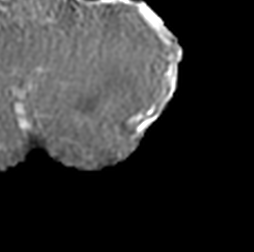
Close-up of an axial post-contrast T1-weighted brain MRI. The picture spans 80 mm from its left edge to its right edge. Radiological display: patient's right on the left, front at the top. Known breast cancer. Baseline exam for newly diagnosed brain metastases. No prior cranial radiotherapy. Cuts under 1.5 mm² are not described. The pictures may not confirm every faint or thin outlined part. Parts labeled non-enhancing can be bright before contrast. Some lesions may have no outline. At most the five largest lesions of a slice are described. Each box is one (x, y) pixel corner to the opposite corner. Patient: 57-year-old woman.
- There is a surgical cavity in the left cerebellar hemisphere, 10 × 6 mm on this slice. Position: box (130, 113) to (150, 144).